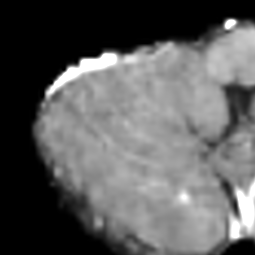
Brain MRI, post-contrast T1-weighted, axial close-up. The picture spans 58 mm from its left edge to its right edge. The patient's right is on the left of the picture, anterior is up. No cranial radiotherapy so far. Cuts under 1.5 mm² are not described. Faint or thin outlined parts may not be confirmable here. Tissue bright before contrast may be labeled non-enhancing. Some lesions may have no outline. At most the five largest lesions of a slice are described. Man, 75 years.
Findings: There is an enhancing nodule in the right cerebellar hemisphere, measuring 5 mm.
Impression: Metastasis in the right cerebellar hemisphere.